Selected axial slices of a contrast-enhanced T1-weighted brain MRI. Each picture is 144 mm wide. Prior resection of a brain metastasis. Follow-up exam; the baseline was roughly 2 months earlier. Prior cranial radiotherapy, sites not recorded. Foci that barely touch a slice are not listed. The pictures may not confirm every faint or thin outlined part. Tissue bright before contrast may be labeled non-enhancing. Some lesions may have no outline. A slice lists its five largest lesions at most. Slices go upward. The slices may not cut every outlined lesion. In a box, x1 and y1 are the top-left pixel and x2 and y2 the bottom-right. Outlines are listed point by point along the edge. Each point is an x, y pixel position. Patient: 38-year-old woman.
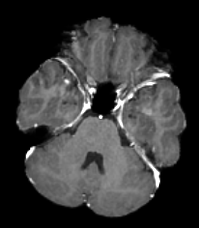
Slice 1: No metastasis is outlined at this level.
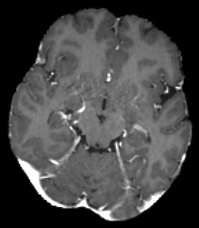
Slice 2: No lesion marked on this slice.
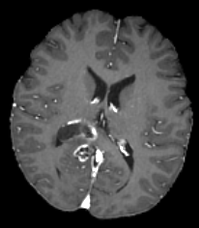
Slice 3: Enhancing tissue at the cavity margin in the right cerebral hemisphere, 31 × 21 mm; surgical cavity in the right cerebral hemisphere, 20 × 13 mm; surgical cavity in the right cerebral hemisphere, 6 × 5 mm.
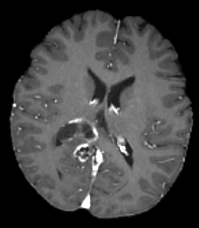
Slice 4: Enhancement along the surgical cavity in the right cerebral hemisphere, 31 × 22 mm; enhancing tissue at the cavity margin in the right deep gray matter, 3 mm, (79, 127); surgical cavity in the right cerebral hemisphere, 21 × 13 mm; surgical cavity in the right cerebral hemisphere, 5 × 4 mm.
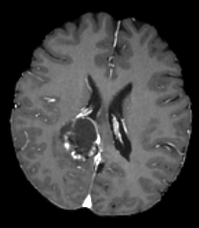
Slice 5: Enhancing tissue at the cavity margin in the right cerebral hemisphere, 33 × 28 mm in two parts; surgical cavity in the right cerebral hemisphere, 30 × 22 mm.
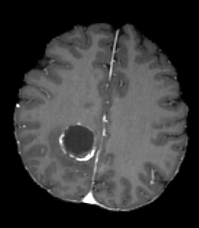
Slice 6: Enhancement along the surgical cavity in the right cerebral hemisphere, 30 × 28 mm in two parts; surgical cavity in the right cerebral hemisphere, 24 × 24 mm.
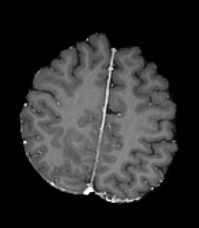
Slice 7: Enhancing tissue at the cavity margin in the right cerebral hemisphere, 7 × 5 mm, (74, 143).
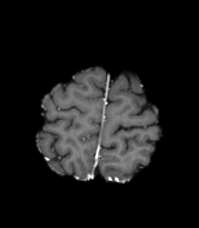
Slice 8: No metastasis recorded here.
Surgical cavity in the right cerebral hemisphere, 30 × 22 mm, with 6.4 mL of enhancing tissue at its margin. Surgical cavity in the right cerebral hemisphere, 6 × 4 mm, with no outlined tumor touching it.